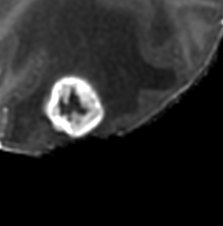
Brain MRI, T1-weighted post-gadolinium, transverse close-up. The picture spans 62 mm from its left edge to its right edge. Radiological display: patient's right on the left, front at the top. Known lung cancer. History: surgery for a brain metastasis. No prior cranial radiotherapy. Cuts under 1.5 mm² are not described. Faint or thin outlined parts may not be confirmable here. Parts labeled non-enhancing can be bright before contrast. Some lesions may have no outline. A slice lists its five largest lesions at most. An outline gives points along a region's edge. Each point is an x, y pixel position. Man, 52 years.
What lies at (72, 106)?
There is an enhancing lesion in the left parieto-occipital region, measuring 18 × 17 mm. It has a non-enhancing center.
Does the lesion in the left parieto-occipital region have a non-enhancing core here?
Yes, a non-enhancing core is outlined in it.
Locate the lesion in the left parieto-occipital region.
Outline 64,74 92,83 107,111 93,132 78,140 56,132 42,111 47,90.